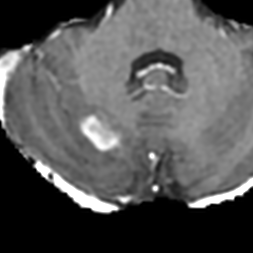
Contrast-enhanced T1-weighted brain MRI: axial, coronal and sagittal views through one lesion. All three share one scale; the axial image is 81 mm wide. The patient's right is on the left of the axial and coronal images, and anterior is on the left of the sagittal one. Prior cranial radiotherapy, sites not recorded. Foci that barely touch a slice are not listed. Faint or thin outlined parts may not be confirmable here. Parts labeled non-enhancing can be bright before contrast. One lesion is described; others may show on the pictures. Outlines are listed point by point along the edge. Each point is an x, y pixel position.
Axial: 16 × 9 mm, outline (89, 114) (98, 116) (120, 134) (119, 149) (99, 151) (78, 130) (79, 120).
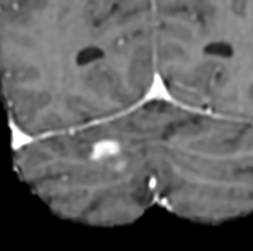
Coronal: 13 × 11 mm, outline (99, 138) (120, 138) (122, 145) (119, 156) (127, 163) (123, 172) (110, 170) (113, 167) (114, 158) (104, 164) (96, 164) (89, 158) (92, 144).
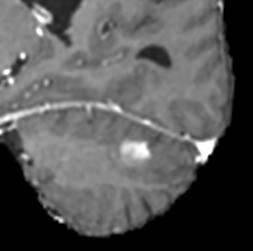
Sagittal: 11 × 10 mm, outline (125, 138) (134, 140) (144, 138) (151, 149) (151, 159) (142, 166) (123, 164) (118, 149).
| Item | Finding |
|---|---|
| Lesion | metastasis in the right cerebellar hemisphere |
| Size | 16 × 9 mm axial, 12 mm high, 0.69 mL |